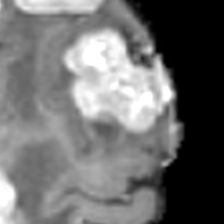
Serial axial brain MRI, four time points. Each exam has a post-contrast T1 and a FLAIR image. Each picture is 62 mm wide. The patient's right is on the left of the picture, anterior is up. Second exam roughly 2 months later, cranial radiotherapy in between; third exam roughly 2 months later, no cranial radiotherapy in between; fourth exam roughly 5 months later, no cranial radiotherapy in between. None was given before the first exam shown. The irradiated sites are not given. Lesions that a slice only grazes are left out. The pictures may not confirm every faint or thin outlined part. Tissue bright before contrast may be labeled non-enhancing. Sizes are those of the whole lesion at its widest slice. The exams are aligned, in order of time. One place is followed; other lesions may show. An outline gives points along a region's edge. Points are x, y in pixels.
First exam: 35 × 25 mm, 9.8 mL, outline 107,29 167,80 166,108 139,135 114,119 83,118 75,107 65,51 79,35.
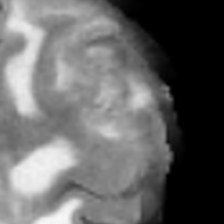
First exam, FLAIR: edema 56 × 38 mm at this level.
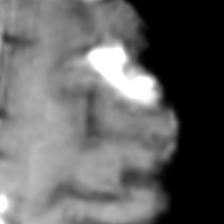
Second exam: 27 × 17 mm, 2.8 mL, outline 106,40 128,50 131,67 154,82 155,107 132,113 128,103 110,96 101,87 97,76 83,64 83,56 89,49 99,47.
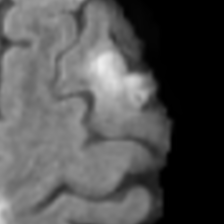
Second exam, FLAIR: edema 22 × 8 mm at this level, 1.1 mL in all.
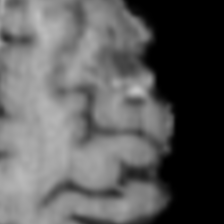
Third exam: 10 × 4 mm, 0.23 mL in three parts, parts at outline 129,83 141,86 146,91 146,97 124,98 124,93 128,91 and outline 114,77 122,79 119,92 112,89.
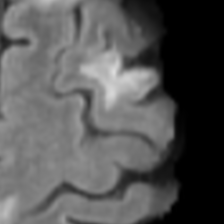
Third exam, FLAIR: edema 21 × 17 mm at this level.
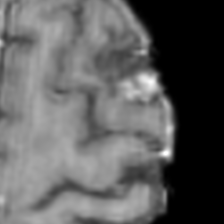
Fourth exam: 11 × 8 mm, 0.43 mL in three parts, outline 139,73 159,74 159,90 152,93 147,101 138,93 129,98 125,93 128,88 122,85 124,78 133,78 134,83 138,85.
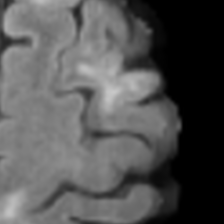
Fourth exam, FLAIR: edema 17 × 13 mm at this level, 1.2 mL in all.
- A lesion in the left frontal lobe is followed.
- On the second exam, it has shrunk from 35 to 27 mm.
- On the third exam, it has a volume of 0.23 mL, previously 2.8 mL.
- On the fourth exam, it has a volume of 0.43 mL, previously 0.23 mL.